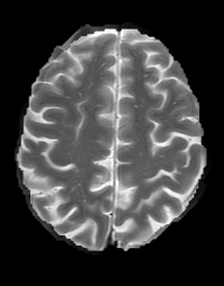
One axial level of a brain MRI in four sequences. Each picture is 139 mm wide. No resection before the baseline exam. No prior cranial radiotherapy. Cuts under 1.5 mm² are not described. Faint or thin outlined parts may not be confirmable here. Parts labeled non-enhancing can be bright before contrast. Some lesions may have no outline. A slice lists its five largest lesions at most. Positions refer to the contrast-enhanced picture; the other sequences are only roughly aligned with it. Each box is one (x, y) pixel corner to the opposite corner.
T2-weighted image.
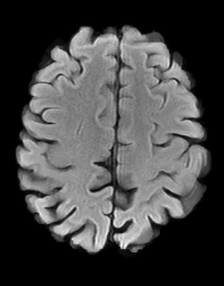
T2 FLAIR image.
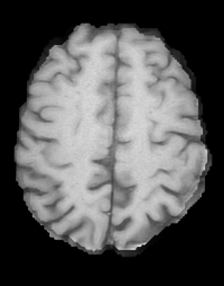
Unenhanced T1-weighted image.
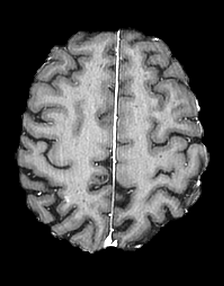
Contrast-enhanced T1-weighted image.
There is an enhancing lesion in the right parietal lobe, measuring 5 × 4 mm. Position: box (64, 196) to (70, 203).